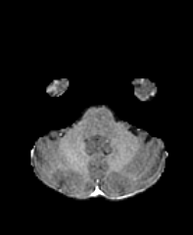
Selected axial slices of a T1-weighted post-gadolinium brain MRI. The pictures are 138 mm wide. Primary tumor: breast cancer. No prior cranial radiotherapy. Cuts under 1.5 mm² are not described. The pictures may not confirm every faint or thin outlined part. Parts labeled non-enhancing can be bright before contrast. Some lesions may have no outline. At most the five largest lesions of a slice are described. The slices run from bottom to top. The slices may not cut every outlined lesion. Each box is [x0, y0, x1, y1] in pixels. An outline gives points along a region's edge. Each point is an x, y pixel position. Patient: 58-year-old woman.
Slice 1: No metastasis is outlined at this level.
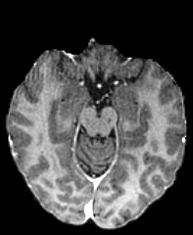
Slice 2: No lesion marked on this slice.
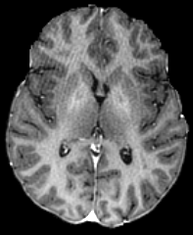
Slice 3: No metastasis recorded here.
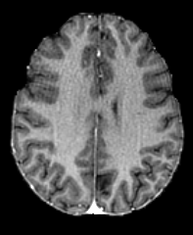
Slice 4: No metastasis is outlined at this level.
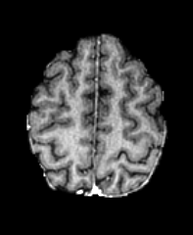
Slice 5: No metastasis is outlined at this level.
The exam has no outlined metastasis.